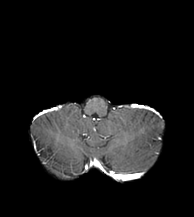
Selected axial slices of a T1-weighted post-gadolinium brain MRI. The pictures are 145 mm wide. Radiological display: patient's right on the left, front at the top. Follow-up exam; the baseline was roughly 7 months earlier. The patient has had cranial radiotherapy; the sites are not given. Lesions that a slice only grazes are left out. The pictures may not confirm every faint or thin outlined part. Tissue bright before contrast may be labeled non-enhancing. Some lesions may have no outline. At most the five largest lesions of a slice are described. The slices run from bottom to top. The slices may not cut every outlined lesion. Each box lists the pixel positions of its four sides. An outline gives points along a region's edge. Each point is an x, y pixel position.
Slice 1: No metastasis recorded here.
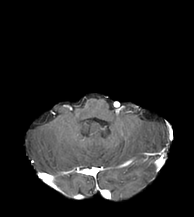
Slice 2: No lesion marked on this slice.
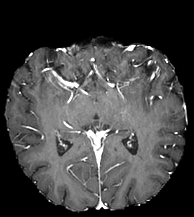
Slice 3: No metastasis is outlined at this level.
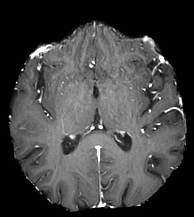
Slice 4: Sheet-like enhancing lesion over the left frontal region, 12 mm long and up to 4 mm thick, box left=142, top=36, right=155, bottom=47.
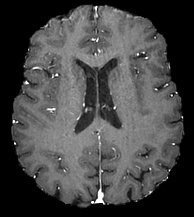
Slice 5: No lesion marked on this slice.
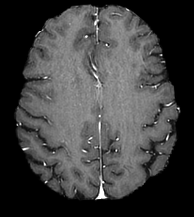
Slice 6: No metastasis recorded here.
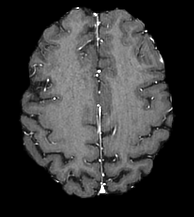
Slice 7: Enhancing metastasis in the left frontal lobe, 8 × 3 mm, box left=159, top=54, right=164, bottom=64.
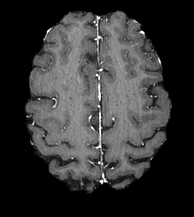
Slice 8: Metastatic lesion at the surface of the left frontal lobe, 4 mm, box left=133, top=19, right=138, bottom=23; metastatic lesion in the left frontal lobe, 6 × 2 mm, outline (157, 57) (160, 58) (160, 60) (162, 64) (160, 65).
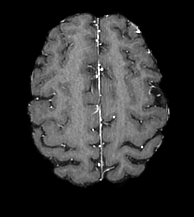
Slice 9: Metastatic lesion at the surface of the left frontal lobe, 7 × 2 mm, (133, 24).
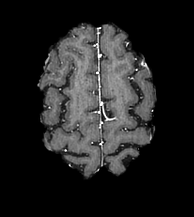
Slice 10: Metastatic lesion at the surface of the left frontal region, 8 × 5 mm, box left=141, top=57, right=148, bottom=68.
Findings: The exam shows five outlined metastases, 0.34 mL in all. The largest by volume, 12 × 6 mm, is over the left frontal region.
Impression: Multiple brain metastases.